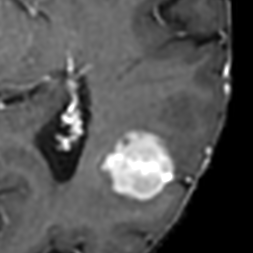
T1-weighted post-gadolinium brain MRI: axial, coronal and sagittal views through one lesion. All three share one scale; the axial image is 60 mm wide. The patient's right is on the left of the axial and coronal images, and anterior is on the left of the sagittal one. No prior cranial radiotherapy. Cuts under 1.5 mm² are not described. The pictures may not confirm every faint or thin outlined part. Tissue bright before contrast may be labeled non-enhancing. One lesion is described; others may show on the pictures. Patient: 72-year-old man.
Axial: 18 × 17 mm.
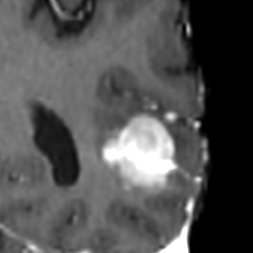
Coronal: 20 × 18 mm.
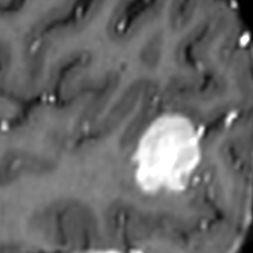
Sagittal: 21 × 16 mm.
The images show an enhancing lesion in the left temporoparietal region. It measures 18 × 17 mm in the axial plane and 19 mm in total height, with a volume of 2.7 mL.